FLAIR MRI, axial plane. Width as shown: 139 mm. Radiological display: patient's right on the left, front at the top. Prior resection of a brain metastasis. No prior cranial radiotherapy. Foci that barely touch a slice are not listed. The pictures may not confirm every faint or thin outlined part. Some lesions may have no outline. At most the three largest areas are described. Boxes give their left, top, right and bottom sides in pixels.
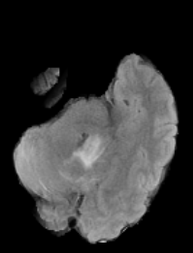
An area of bright signal 27 × 21 mm across, edema or treatment change, touches no outlined lesion on this slice. Extent of the bright signal: box left=73, top=134, right=104, bottom=169. An area of bright signal 16 × 14 mm across, edema or treatment change, touches no outlined lesion on this slice. Extent of the bright signal: box left=16, top=148, right=34, bottom=166. Edema of 7 × 3 mm is seen at this level, with no outlined lesion in it. Extent of the bright signal: box left=63, top=175, right=72, bottom=180.